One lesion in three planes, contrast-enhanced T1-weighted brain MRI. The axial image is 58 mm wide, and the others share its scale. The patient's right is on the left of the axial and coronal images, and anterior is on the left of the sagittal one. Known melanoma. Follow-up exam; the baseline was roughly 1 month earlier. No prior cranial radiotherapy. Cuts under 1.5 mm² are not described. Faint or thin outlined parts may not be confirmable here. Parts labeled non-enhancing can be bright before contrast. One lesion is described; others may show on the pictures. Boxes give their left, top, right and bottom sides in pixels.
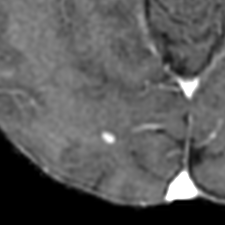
Axial: 5 × 4 mm, box left=99, top=130, right=117, bottom=148.
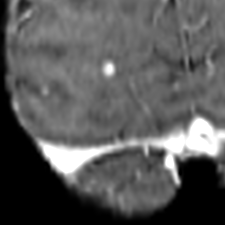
Coronal: 7 × 5 mm, box left=99, top=53, right=118, bottom=80.
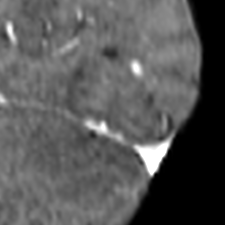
Sagittal: 8 × 5 mm, box left=129, top=53, right=148, bottom=83.
- The images show a lesion near the tentorium on the right.
- It measures 5 × 4 mm in the axial plane and 9 mm in total height, with a volume of 0.08 mL.
- The part labeled non-enhancing makes up 54% of its volume.